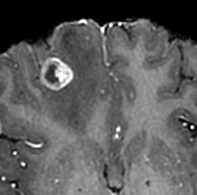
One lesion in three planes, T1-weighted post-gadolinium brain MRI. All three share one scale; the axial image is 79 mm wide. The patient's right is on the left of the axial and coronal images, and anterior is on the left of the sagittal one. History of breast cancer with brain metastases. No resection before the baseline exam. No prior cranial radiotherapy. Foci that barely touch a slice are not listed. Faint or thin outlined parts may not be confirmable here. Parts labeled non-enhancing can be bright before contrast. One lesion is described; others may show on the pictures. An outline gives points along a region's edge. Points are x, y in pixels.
Axial: 16 × 13 mm, outline (51, 55) (67, 62) (75, 74) (73, 82) (58, 92) (46, 88) (39, 78) (41, 60).
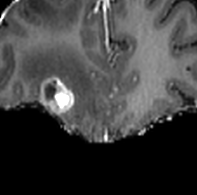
Coronal: 17 × 13 mm, outline (51, 76) (58, 76) (75, 95) (73, 110) (62, 116) (56, 116) (39, 99) (40, 85).
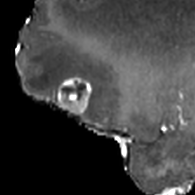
Sagittal: 17 × 16 mm, outline (76, 76) (84, 78) (92, 84) (92, 94) (88, 99) (88, 108) (83, 113) (83, 116) (75, 116) (73, 113) (65, 111) (57, 105) (57, 89) (59, 85) (66, 78).
{"lesion": "enhancing lesion in the right frontal lobe", "size": "16 × 13 mm axial, 16 mm high, 1.5 mL", "non-enhancing core": "17%"}